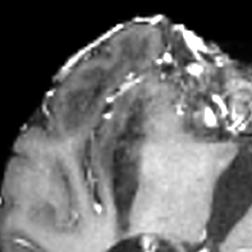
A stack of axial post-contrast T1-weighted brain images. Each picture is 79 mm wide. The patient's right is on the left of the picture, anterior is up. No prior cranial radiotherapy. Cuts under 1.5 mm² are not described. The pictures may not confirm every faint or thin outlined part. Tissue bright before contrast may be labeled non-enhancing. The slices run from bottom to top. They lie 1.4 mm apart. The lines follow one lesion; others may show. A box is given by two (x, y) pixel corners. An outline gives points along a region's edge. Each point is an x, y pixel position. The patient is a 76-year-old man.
Slice 1: the lesion has no outline here.
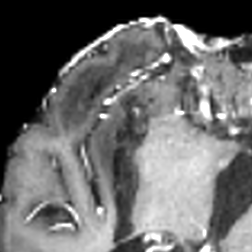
Slice 2: 3 mm, box (132, 107)-(142, 117).
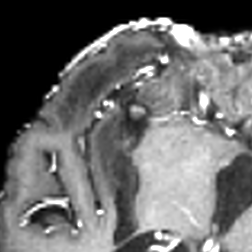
Slice 3: 5 × 4 mm, outline (130, 105) (144, 107) (145, 113) (132, 118) (129, 112).
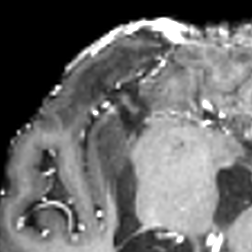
Slice 4: 8 × 3 mm, faint, outline (121, 93) (130, 97) (134, 107) (138, 107) (139, 112) (137, 114) (131, 113) (129, 109) (123, 105).
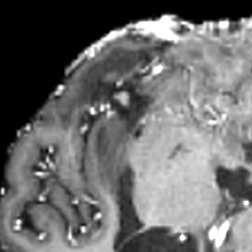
Slice 5: 6 × 5 mm, outline (115, 91) (128, 91) (130, 93) (129, 105) (122, 106) (114, 98).
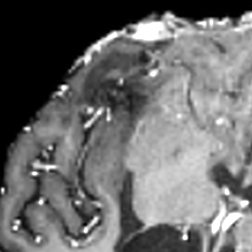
Slice 6: 2 mm, faint, box (109, 90)-(116, 96).
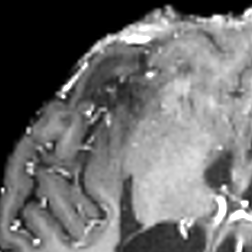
Slice 7: 2 mm, box (107, 86)-(113, 91).
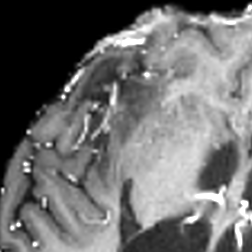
Slice 8: 2 mm, box (103, 85)-(109, 91).
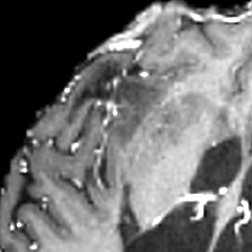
Slice 9: the lesion has no outline here.
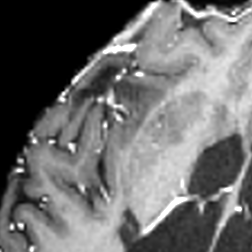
Slice 10: the lesion has no outline here.
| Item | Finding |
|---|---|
| Lesion | enhancing tissue at the cavity margin in the right cerebral hemisphere |
| Size | 8 mm in the axial plane and 11 mm in height, 0.10 mL |